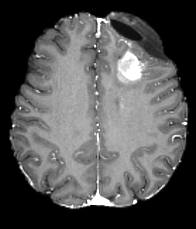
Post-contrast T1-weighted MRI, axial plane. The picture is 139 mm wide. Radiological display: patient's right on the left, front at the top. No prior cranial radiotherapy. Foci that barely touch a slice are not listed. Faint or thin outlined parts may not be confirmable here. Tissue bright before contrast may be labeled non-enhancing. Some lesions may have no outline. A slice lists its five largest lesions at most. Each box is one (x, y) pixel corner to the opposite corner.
Postoperative cavity in the left frontal lobe, 30 × 27 mm. Position: box (114, 46) to (152, 87).